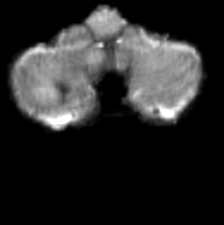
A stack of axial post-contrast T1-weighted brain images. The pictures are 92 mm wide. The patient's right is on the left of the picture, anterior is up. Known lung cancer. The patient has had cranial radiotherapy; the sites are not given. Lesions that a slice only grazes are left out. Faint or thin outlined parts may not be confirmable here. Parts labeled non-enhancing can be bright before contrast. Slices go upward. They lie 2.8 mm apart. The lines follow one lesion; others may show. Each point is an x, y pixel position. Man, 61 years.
Slice 1: the lesion has no outline here.
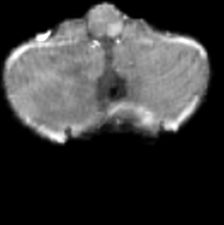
Slice 2: 19 mm long and up to 5 mm thick, (147, 117).
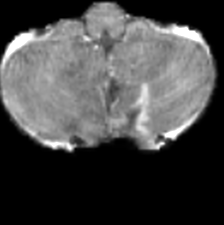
Slice 3: 21 mm long and up to 6 mm thick, (141, 102).
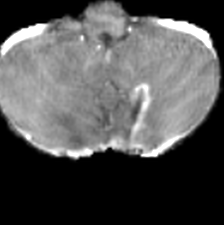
Slice 4: 23 mm long and up to 4 mm thick, (146, 100).
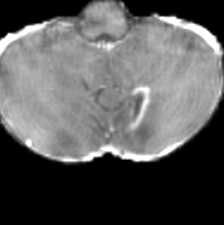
Slice 5: 20 mm long and up to 4 mm thick, (141, 89).
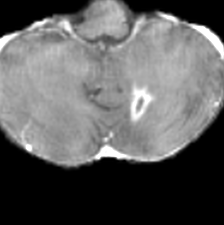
Slice 6: 16 × 11 mm, (142, 99).
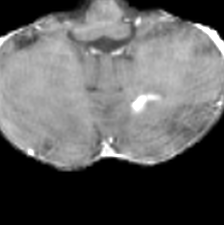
Slice 7: 14 × 7 mm, (141, 101).
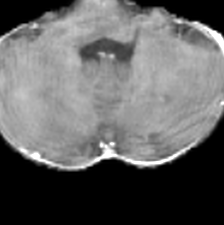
Slice 8: 3 mm, faint, (162, 99).
The images show enhancement along the surgical cavity in the left cerebellar hemisphere. It extends over 23 mm in the axial plane and 18 mm in height; volume 1.2 mL.